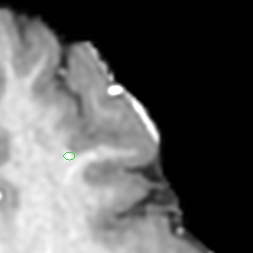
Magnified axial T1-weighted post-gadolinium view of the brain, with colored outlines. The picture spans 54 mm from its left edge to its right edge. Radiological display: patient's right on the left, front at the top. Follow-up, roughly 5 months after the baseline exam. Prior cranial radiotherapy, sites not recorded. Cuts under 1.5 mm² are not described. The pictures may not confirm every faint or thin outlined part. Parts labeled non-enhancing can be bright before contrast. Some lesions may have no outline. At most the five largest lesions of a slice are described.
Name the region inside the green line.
A lesion in the left frontal lobe measures 2 mm. It barely stands out from the surrounding brain here.